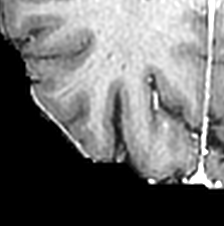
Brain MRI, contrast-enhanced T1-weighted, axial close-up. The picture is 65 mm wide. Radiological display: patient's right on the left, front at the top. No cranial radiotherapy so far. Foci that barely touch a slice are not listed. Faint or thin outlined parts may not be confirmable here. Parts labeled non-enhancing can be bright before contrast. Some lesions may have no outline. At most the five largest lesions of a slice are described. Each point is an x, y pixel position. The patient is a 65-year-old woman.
Findings: In the right parieto-occipital region there is an enhancing nodule, 2 mm. Location in the picture: (166, 125).
Impression: Enhancing nodule in the right parieto-occipital region.